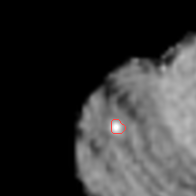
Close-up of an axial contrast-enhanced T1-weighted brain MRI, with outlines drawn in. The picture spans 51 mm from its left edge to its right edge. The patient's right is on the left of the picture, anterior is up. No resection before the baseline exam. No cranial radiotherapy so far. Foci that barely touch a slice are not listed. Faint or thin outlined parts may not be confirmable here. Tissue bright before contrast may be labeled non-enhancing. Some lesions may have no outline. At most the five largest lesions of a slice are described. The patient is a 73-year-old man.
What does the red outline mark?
There is an enhancing nodule in the right cerebellar hemisphere, measuring 4 mm.